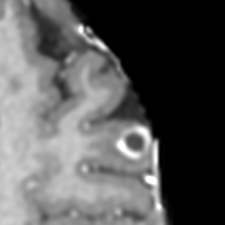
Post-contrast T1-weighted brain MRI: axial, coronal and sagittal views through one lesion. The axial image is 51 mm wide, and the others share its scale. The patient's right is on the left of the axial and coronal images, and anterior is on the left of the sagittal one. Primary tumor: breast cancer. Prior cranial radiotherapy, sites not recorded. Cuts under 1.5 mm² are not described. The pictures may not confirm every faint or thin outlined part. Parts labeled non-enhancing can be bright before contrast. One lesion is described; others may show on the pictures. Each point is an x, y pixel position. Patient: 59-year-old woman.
Axial: 9 × 8 mm, (135, 142).
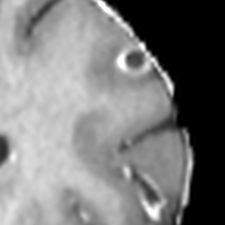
Coronal: 9 × 8 mm, (132, 60).
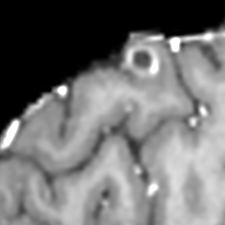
Sagittal: 9 × 8 mm, (143, 60).
The images show an enhancing metastasis in the left frontal lobe. It measures 9 × 8 mm in the axial plane and 7 mm in total height, with a volume of 0.26 mL. The non-enhancing core makes up 15% of its volume.